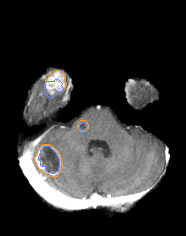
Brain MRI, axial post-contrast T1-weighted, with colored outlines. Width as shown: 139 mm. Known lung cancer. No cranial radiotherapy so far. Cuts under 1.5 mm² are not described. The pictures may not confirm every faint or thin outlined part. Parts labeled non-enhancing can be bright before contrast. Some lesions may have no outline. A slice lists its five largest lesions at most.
Orange: tumor; blue: part labeled non-enhancing.
A ring-enhancing metastasis near the tentorium on the right measures 26 × 19 mm. It enhances as a rim around a non-enhancing center. In the right temporal lobe there is a metastatic lesion, 21 × 16 mm. It has a part labeled non-enhancing. In the right posterior fossa there is a lesion, 8 × 8 mm.